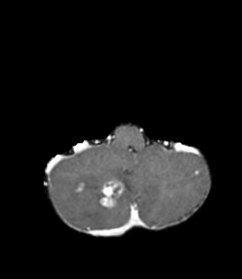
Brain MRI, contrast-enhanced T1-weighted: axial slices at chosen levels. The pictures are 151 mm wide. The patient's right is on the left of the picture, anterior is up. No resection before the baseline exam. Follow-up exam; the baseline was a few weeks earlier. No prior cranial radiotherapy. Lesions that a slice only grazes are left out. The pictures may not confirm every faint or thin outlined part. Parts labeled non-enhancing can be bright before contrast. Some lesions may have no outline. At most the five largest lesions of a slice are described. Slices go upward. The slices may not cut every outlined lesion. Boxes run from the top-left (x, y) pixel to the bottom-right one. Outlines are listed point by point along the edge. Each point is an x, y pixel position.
Slice 1: Faint lesion in the right cerebellar hemisphere, 9 × 6 mm, outline 81,181 86,185 84,188 84,191 82,193 75,193 74,192 75,188; enhancing lesion in the medial cerebellum, mostly on the right, 21 × 15 mm, outline 112,177 119,178 124,182 125,191 118,199 118,205 113,209 106,209 99,201 104,196 101,186 104,181; enhancing nodule in the left cerebellar hemisphere, 4 mm, box (194, 170) to (200, 176).
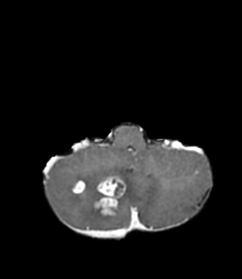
Slice 2: Enhancing lesion in the right cerebellar hemisphere, 11 × 9 mm, outline 78,180 83,180 86,183 86,190 80,195 74,195 71,190 75,182; metastasis in the medial cerebellum, mostly on the right, 27 × 19 mm, outline 112,174 120,176 127,188 123,197 118,200 119,209 116,215 103,216 99,209 95,211 93,206 104,197 97,191 97,185 101,179; faint lesion in the left cerebellar hemisphere, 3 mm, box (195, 170) to (198, 174).
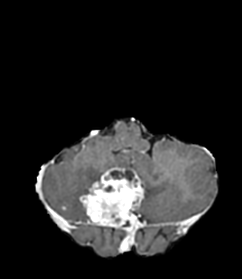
Slice 3: Enhancing lesion in the right cerebellar hemisphere, 4 mm, box (61, 206) to (67, 210); metastasis in the medial cerebellum, mostly on the right, 42 × 38 mm, outline 116,166 135,170 144,181 146,196 140,209 132,211 131,219 125,224 103,226 86,215 79,198 89,192 88,188 104,171.
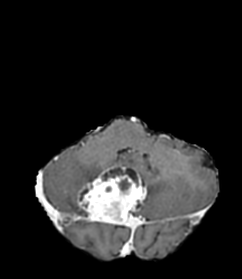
Slice 4: Enhancing metastasis in the medial cerebellum, mostly on the right, 46 × 38 mm, outline 115,164 134,168 149,183 140,212 131,212 125,225 91,219 77,204 81,186.
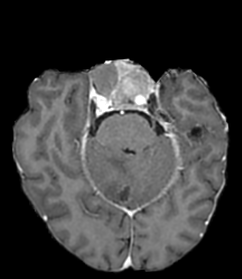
Slice 5: Poorly enhancing lesion in the medial cerebellum, mostly on the right, 13 × 10 mm, outline 123,184 131,188 129,194 131,199 128,204 118,204 116,201 116,193; metastasis in the left occipital lobe, 4 mm, box (199, 232) to (204, 237).
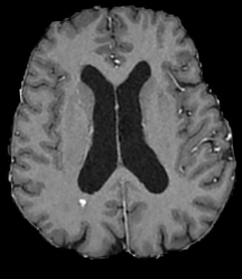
Slice 6: Enhancing nodule in the right parietal lobe, 7 × 5 mm, outline 80,198 86,199 86,204 84,208 81,208 78,201.
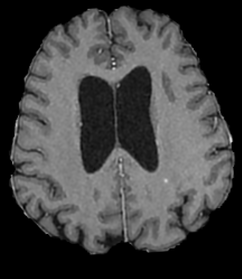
Slice 7: Metastasis in the left frontoparietal region, 4 mm, box (163, 178) to (168, 184).
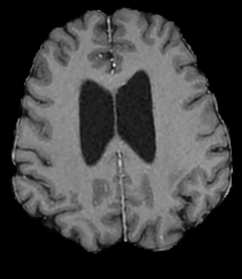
Slice 8: Metastasis in the left parietal lobe, 3 mm, box (159, 235) to (163, 239).
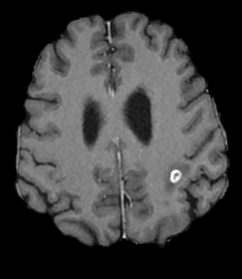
Slice 9: Enhancing metastasis in the left frontoparietal region, 10 × 8 mm, outline 173,169 179,169 182,173 181,179 176,184 170,181 170,172.
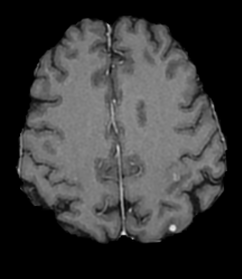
Slice 10: Metastasis in the left parietal lobe, 6 × 5 mm, outline 170,224 176,224 177,229 175,232 169,231; poorly enhancing lesion in the left frontoparietal region, 6 × 6 mm, outline 174,172 181,175 179,181 172,181 172,174.
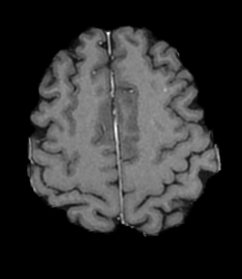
Slice 11: Faint lesion in the left frontal lobe, 3 mm, box (163, 88) to (168, 92).
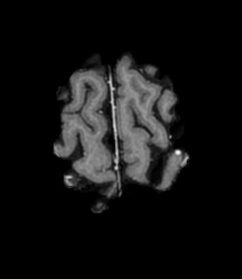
Slice 12: Enhancing lesion in the left frontal region, 4 mm, box (175, 150) to (181, 156).
Outlined metastases on these slices: 12. The largest by volume lies in the medial cerebellum, mostly on the right and measures 46 × 38 mm.